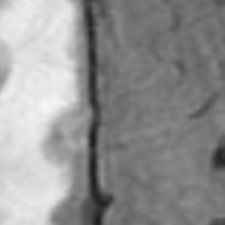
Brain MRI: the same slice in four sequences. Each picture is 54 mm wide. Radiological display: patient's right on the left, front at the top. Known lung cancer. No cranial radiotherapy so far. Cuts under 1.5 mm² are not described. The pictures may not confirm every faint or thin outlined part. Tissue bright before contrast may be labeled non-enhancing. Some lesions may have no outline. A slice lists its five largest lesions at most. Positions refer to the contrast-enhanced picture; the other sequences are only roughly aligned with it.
T2 FLAIR image.
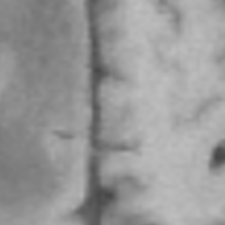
Unenhanced T1-weighted image.
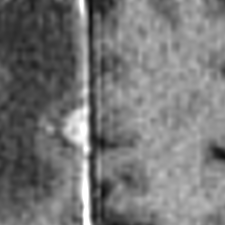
Contrast-enhanced T1-weighted image.
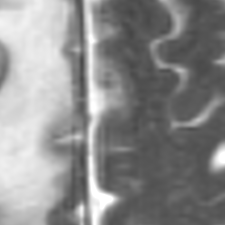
T2-weighted image.
{"lesion 1": "metastatic lesion near the midline, 10 × 5 mm, edema 57 × 32 mm"}